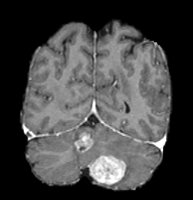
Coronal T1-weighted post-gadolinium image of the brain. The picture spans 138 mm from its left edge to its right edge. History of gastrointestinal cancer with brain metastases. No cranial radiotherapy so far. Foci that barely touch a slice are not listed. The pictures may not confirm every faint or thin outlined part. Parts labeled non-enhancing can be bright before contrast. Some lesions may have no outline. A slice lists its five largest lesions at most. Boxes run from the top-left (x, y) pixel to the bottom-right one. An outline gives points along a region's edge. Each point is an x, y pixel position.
- In the right cerebellar hemisphere there is a metastatic lesion, 16 × 14 mm. A small part of it does not enhance. Position: outline 79,132 88,133 90,137 94,140 93,147 89,149 87,152 84,152 83,154 80,154 77,151 74,143 79,137.
- A metastasis in the left cerebellar hemisphere measures 27 × 24 mm. A small part of it does not enhance. Position: outline 100,155 116,156 127,165 124,178 117,184 98,184 91,177 90,165.
- There is a faint lesion in the left medial cerebellum, measuring 2 mm. Location in the picture: box (102, 141) to (104, 143).